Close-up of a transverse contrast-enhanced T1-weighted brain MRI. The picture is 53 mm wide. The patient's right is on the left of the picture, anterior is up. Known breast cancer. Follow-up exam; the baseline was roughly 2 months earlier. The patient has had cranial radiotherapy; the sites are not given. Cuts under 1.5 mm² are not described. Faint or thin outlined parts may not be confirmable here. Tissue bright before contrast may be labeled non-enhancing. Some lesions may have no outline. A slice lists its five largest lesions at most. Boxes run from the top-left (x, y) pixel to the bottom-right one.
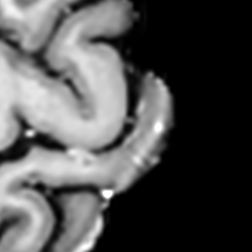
{"lesion 1": "lesion in the left frontoparietal region, 6 × 3 mm, faint; box (69, 146) to (95, 163)"}